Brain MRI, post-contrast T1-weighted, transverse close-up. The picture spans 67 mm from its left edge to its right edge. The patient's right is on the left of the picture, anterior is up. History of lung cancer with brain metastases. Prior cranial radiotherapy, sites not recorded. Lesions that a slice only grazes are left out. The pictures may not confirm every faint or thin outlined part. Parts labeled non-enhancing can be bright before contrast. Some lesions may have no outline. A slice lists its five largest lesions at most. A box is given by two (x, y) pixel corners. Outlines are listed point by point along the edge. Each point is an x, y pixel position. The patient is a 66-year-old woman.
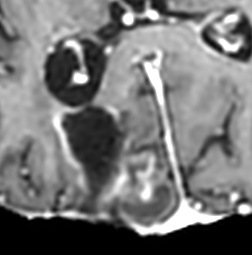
Postoperative cavity in the right parieto-occipital region, 32 × 25 mm. Position: box (59, 106)-(151, 225). In the right parieto-occipital region there is enhancing tissue at the cavity margin, 36 × 18 mm in three parts. In the picture: parts at outline (58, 104) (74, 111) (67, 112) (60, 123) (65, 129) (65, 136) (70, 142) (70, 154) (75, 157) (78, 164) (77, 166) (70, 161) (69, 157) (65, 156) (64, 147) (59, 139) (59, 135) (51, 125) (51, 112) and box (78, 175)-(86, 184) and box (104, 156)-(156, 201).